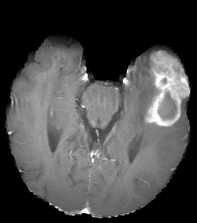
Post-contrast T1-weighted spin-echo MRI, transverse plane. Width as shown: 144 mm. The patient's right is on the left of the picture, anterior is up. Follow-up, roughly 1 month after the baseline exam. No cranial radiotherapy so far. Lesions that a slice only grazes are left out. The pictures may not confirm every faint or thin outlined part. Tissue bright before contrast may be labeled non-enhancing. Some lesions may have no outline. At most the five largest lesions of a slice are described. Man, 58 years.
- A resection cavity of 19 × 16 mm lies in the left temporal lobe.
- In the left cerebral hemisphere there is outlined tumor tissue touching the cavity, 58 × 35 mm. It has a part labeled non-enhancing.